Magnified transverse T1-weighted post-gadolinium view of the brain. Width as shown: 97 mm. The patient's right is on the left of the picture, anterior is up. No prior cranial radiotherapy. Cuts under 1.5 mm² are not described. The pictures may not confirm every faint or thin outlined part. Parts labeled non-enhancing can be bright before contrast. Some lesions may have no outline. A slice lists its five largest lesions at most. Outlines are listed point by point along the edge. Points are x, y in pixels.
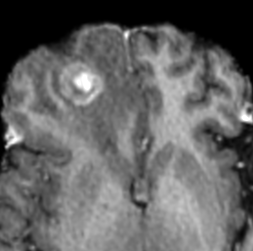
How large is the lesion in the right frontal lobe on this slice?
About 19 × 18 mm.
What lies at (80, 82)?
In the right frontal lobe there is an enhancing lesion, 19 × 18 mm. It has a non-enhancing center.
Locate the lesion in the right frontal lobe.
Outline 69,62 94,62 107,80 104,92 87,108 74,107 60,91 60,75.